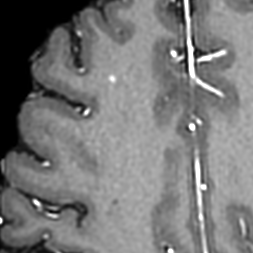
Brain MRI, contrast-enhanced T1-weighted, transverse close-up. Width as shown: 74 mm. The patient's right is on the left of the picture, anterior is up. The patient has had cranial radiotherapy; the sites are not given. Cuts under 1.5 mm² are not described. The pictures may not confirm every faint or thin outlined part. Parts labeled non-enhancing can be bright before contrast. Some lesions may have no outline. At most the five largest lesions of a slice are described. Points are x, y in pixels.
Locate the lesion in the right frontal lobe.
(112, 78).
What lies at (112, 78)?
A metastasis in the right frontal lobe measures 3 mm.
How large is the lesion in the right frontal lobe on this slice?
About 3 mm.